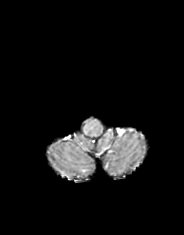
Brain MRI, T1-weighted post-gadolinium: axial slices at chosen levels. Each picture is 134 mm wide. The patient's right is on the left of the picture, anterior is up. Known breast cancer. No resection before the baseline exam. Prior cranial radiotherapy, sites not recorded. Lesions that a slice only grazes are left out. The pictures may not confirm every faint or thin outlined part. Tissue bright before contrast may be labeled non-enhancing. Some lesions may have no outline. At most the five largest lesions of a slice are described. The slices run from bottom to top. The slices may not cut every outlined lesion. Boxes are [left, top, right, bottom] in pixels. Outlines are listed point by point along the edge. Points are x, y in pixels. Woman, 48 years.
Slice 1: Enhancing lesion in the right medial cerebellum, 3 mm, (83, 170).
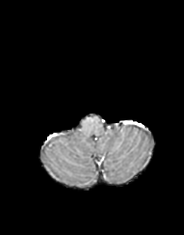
Slice 2: Enhancing metastasis in the right cerebellar hemisphere, 2 mm, (49, 144).
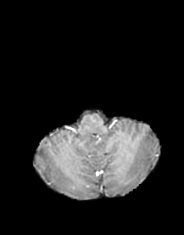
Slice 3: Lesion in the right cerebellar hemisphere, 3 mm, (73, 187); metastasis in the right medial cerebellum, 2 mm, (87, 185).
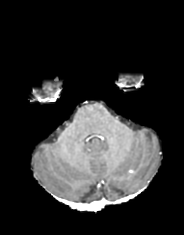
Slice 4: Enhancing nodule in the left cerebellar hemisphere, 5 mm, (130, 171).
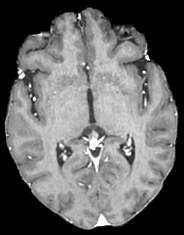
Slice 5: No metastasis is outlined at this level.
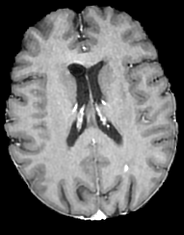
Slice 6: Poorly enhancing lesion in the right cerebral hemisphere, 2 mm, (67, 72); enhancing nodule in the left parietal lobe, 6 × 4 mm, (126, 167).
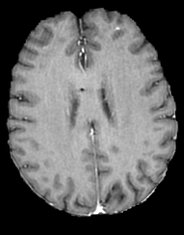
Slice 7: Enhancing metastasis in the left frontal lobe, 4 mm, (117, 28).
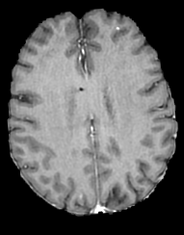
Slice 8: Faint lesion in the right parieto-occipital region, 4 mm, (80, 196); enhancing lesion in the left frontal lobe, 4 mm, (117, 28).
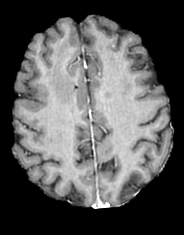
Slice 9: Enhancing nodule in the left frontal lobe, 2 mm, (113, 45).
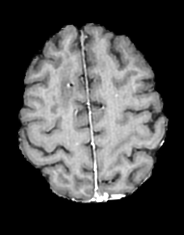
Slice 10: Lesion in the right frontoparietal region, 3 mm, (76, 143); faint lesion in the left frontal lobe, 3 mm, (116, 95).
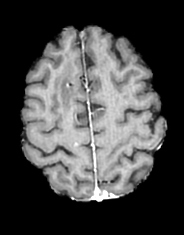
Slice 11: Enhancing lesion in the right frontoparietal region, 4 mm, (75, 143).
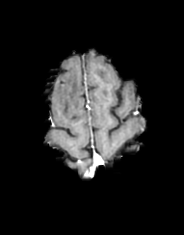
Slice 12: Enhancing nodule in the right frontoparietal region, 3 mm, (79, 162).
{"metastases": "13, total 0.20 mL", "largest by volume": "6 × 4 mm in the left parietal lobe", "compartments": "8 supratentorial, 5 infratentorial"}